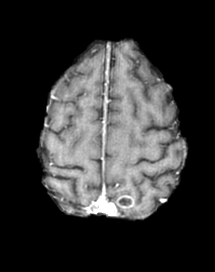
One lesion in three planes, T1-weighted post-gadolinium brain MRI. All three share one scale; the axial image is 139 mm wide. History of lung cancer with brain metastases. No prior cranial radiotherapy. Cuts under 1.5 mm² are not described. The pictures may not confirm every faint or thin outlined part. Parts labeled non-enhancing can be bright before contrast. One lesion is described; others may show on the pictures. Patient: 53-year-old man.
Axial: 12 × 10 mm.
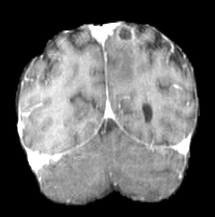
Coronal: 14 × 13 mm, faint.
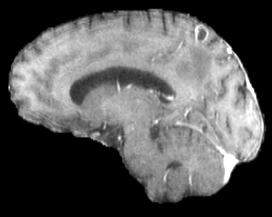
Sagittal: 12 × 11 mm.
{"lesion": "metastatic lesion in the left parietal lobe", "size": "12 × 10 mm axial, 12 mm high, 0.78 mL", "non-enhancing core": "27%"}